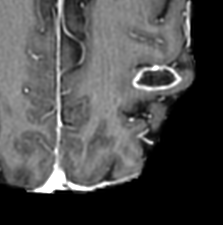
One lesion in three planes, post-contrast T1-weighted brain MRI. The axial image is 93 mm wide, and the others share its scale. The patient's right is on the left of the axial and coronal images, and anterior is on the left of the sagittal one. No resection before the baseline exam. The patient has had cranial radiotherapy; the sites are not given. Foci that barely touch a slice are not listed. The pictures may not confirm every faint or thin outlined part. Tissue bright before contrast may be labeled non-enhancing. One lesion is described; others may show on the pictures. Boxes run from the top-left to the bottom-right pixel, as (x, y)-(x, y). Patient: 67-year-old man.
Axial: 21 × 12 mm, box (131, 64)-(182, 94).
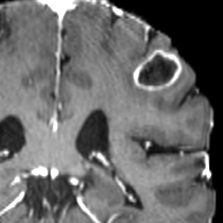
Coronal: 22 × 17 mm, box (131, 50)-(182, 94).
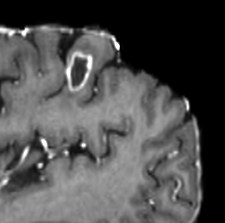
Sagittal: 19 × 12 mm, box (64, 50)-(94, 94).
{"lesion": "ring-enhancing lesion in the left frontoparietal region", "size": "21 × 12 mm axial, 18 mm high, 2.1 mL", "non-enhancing core": "31%"}